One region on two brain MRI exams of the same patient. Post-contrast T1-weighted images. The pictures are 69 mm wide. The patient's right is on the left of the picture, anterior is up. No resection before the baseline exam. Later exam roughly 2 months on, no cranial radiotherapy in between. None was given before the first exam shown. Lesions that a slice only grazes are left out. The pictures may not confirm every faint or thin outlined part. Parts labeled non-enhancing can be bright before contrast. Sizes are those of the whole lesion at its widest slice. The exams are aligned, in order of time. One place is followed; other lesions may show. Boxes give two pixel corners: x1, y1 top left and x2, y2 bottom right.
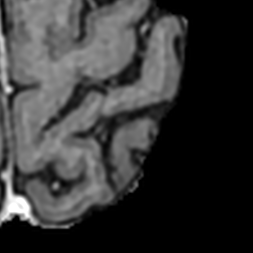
First exam: no lesion outlined at this place.
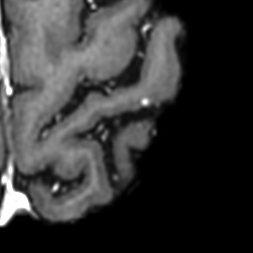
Second exam: 3 mm, 0.01 mL, box x1=141 y1=97 x2=149 y2=107.
Findings: Target: a metastasis in the left frontoparietal region. On the second exam, it is new, measuring 3 mm.
Impression: New lesion in the left frontoparietal region.